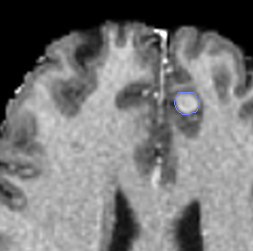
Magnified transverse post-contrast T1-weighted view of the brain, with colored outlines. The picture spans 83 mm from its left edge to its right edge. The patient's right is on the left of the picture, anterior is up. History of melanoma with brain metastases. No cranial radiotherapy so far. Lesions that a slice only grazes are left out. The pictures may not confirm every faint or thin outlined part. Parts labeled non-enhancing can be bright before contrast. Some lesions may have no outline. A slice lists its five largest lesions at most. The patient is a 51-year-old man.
Blue: tumor.
Findings: An enhancing lesion in the left frontal lobe measures 8 × 8 mm.